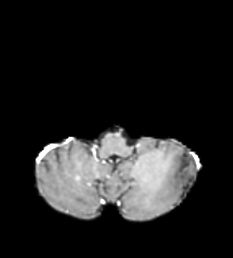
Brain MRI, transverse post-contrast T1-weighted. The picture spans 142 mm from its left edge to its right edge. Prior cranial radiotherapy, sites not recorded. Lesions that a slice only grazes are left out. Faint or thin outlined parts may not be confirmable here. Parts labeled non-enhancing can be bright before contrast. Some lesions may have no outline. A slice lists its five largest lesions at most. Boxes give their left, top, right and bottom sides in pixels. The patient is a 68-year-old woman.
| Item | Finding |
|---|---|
| Lesion 1 | enhancing metastasis in the right cerebellar hemisphere, 4 mm; box left=74, top=176, right=80, bottom=180 |